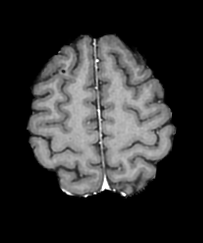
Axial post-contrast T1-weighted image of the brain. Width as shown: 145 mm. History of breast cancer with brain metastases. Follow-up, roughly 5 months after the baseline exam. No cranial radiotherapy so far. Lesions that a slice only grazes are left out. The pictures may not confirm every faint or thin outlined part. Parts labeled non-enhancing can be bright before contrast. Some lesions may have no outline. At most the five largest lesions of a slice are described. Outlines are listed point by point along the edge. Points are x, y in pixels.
- A metastatic lesion at the surface of the right parietal region measures 9 × 3 mm. Position: outline 62,189 66,189 73,195 71,196 66,194 65,192 63,192.